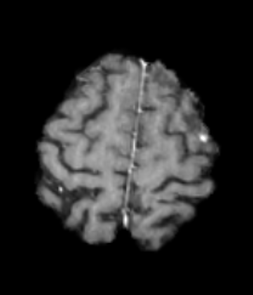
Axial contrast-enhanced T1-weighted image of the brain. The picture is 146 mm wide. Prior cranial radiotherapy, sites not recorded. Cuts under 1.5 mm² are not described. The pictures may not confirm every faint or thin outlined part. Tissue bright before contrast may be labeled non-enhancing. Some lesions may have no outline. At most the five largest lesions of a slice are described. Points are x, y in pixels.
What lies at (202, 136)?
A metastasis, 7 × 6 mm, lies in the left frontal lobe.
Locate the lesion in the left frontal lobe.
(202, 136).
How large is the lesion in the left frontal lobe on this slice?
About 7 × 6 mm.